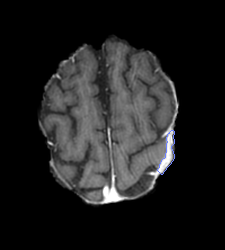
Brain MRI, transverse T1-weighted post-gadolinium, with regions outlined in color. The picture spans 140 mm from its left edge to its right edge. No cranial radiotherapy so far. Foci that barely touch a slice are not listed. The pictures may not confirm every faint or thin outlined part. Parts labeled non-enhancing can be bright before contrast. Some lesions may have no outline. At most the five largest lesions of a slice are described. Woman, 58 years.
Blue: tumor.
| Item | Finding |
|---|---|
| Lesion 1 | sheet-like enhancing lesion over the left frontoparietal region, 28 mm long and up to 5 mm thick |